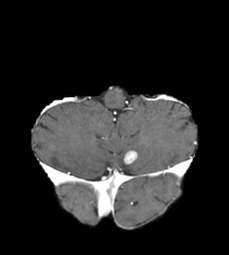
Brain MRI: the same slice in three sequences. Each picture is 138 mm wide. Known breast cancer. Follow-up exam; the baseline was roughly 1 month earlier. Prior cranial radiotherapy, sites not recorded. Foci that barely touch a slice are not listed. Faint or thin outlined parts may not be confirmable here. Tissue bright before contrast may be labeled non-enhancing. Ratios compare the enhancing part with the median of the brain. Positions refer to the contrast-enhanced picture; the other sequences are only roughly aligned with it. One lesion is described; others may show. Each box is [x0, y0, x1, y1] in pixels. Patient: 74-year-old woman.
Contrast-enhanced T1-weighted image.
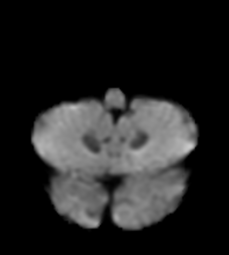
Diffusion-weighted image.
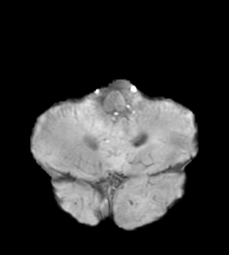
Susceptibility-weighted image.
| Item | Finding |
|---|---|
| Lesion | enhancing lesion in the left cerebellar hemisphere, 11 × 9 mm; box [123, 150, 138, 165] |
| Susceptibility | no marked signal loss |